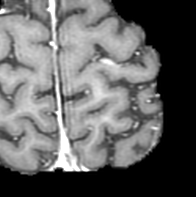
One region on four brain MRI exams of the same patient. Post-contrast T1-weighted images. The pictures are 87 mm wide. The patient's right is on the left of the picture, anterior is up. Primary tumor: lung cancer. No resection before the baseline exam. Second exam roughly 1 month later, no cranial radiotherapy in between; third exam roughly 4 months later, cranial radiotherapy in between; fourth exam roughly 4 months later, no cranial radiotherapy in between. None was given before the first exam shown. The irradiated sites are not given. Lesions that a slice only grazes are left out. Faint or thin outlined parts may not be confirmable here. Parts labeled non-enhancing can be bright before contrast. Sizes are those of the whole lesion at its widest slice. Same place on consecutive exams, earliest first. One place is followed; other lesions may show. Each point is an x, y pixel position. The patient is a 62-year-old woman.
First exam: 10 × 4 mm, 0.25 mL, (105, 62).
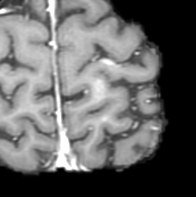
Second exam: 11 × 4 mm, 0.17 mL, (106, 62).
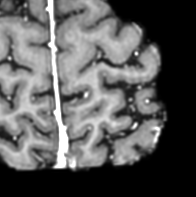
Third exam: 7 × 2 mm, 0.03 mL, faint, (104, 65).
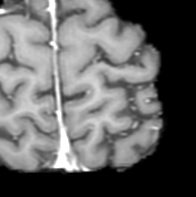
Fourth exam: 5 × 2 mm, 0.02 mL, faint, (103, 67).
The images follow a lesion in the left frontoparietal region. On the second exam, it measures 11 mm, previously 10 mm (volume 0.25 to 0.17 mL). On the third exam, it has shrunk from 11 to 7 mm. On the fourth exam, it measures 5 mm against 7 mm before (volume 0.03 to 0.02 mL).